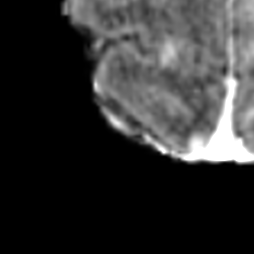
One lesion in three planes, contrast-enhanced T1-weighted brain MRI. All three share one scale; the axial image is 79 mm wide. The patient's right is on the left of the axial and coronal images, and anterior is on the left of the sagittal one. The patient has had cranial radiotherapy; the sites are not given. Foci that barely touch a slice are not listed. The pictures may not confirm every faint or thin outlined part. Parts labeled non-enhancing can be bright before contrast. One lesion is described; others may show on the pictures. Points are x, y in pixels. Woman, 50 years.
Axial: 8 × 6 mm, (198, 139).
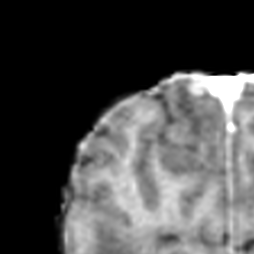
Coronal: 7 × 5 mm, (194, 88).
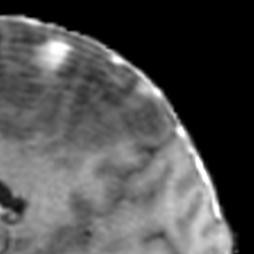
Sagittal: 7 × 5 mm, (142, 88).
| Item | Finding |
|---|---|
| Lesion | metastasis in the right parieto-occipital region |
| Size | 8 × 6 mm axial, 5 mm high, 0.12 mL |